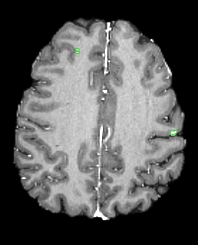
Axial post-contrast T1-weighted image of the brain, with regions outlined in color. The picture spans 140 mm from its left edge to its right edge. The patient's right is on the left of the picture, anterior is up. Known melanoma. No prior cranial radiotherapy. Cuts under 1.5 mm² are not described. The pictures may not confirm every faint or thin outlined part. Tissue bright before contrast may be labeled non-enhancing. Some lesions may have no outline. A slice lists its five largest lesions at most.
Green: tumor.
- In the right frontal lobe there is a poorly enhancing lesion, 2 mm.
- A lesion in the right frontal lobe measures 2 mm. It is faint on this slice.
- There is a metastasis in the left frontoparietal region, measuring 5 mm.